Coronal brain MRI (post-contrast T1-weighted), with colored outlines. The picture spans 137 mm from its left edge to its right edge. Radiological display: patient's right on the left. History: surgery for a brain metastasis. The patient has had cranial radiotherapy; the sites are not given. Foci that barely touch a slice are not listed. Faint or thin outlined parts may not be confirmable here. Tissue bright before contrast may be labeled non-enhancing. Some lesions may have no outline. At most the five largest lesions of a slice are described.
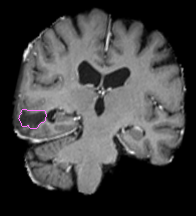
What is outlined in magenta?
A resection cavity of 19 × 14 mm lies in the right temporal lobe.